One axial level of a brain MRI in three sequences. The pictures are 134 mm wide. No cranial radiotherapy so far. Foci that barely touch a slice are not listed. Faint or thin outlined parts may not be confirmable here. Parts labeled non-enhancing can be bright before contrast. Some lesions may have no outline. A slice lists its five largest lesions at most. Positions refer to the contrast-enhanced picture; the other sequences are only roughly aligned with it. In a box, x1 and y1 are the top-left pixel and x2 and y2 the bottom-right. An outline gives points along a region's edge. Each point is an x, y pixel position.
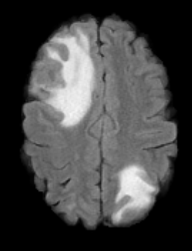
T2 FLAIR image.
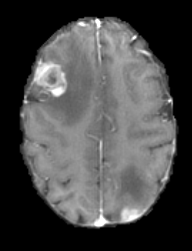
Post-contrast T1-weighted image.
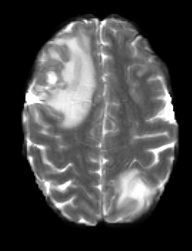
T2-weighted image.
- Three lesions are outlined on this slice.
- An enhancing lesion in the right frontal lobe measures 28 × 23 mm. It has a non-enhancing center. Bright T2/FLAIR signal (edema) of 70 × 43 mm surrounds it. In the picture: outline 40,61 53,61 61,65 67,80 67,90 60,97 54,97 33,83 35,68.
- There is a lesion in the right frontal lobe, measuring 3 mm. Its enhancement is faint at this level. It shares the same area of edema. Location in the picture: box x1=55 y1=37 x2=58 y2=41.
- An enhancing mass in the left parieto-occipital region measures 18 × 12 mm. Surrounding edema measures 44 × 29 mm on this slice. In the picture: outline 125,205 131,208 138,208 139,210 143,211 143,214 134,221 130,221 128,223 120,223 118,216 120,214 121,209.